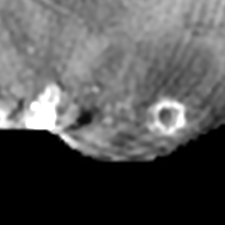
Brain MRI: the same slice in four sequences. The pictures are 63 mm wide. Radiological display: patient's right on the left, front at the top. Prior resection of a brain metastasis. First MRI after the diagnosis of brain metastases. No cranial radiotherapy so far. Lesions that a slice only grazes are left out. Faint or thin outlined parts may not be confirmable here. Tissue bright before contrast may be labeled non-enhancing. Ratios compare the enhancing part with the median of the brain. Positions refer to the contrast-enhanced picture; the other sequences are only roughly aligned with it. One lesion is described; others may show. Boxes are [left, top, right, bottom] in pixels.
T1-weighted post-gadolinium image.
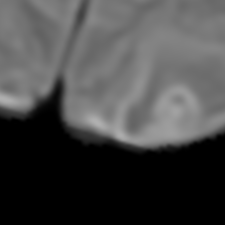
Diffusion-weighted image.
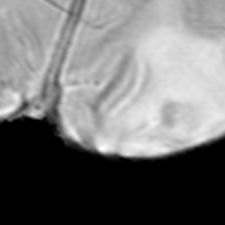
Susceptibility-weighted image.
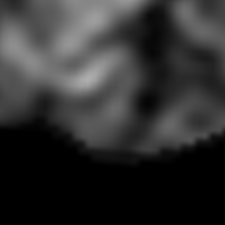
ASL perfusion image.
There is a metastatic lesion in the left parieto-occipital region, measuring 13 × 12 mm. Its center does not enhance. In the picture: box [146, 97, 187, 137]. There is no marked susceptibility signal loss in it. The ASL signal of the enhancing part is about 1.0 times that of brain.